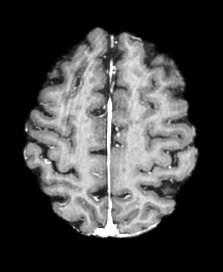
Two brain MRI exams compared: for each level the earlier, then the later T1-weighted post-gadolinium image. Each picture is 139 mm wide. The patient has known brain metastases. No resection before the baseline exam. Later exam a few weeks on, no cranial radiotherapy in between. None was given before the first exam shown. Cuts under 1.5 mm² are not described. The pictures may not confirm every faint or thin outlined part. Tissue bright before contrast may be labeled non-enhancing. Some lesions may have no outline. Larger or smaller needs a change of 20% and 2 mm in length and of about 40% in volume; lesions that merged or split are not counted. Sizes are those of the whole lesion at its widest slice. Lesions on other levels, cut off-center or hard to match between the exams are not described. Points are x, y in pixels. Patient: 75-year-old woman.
Level 1, earlier: lesion in the right frontoparietal region, 6 mm, (45, 160).
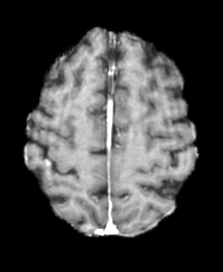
Level 1, later: the lesion in the right frontoparietal region measures 5 mm, previously 6 mm (volume 0.04 to 0.05 mL), (47, 162).
{"outlined metastases": "1 earlier, 1 later", "their volume": "0.04 to 0.05 mL"}